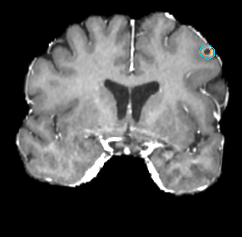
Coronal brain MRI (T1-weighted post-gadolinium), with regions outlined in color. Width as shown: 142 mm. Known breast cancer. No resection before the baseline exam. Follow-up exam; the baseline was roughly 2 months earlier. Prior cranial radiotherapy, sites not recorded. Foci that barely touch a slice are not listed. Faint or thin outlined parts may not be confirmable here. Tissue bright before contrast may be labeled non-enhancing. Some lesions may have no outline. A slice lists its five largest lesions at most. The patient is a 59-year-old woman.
Cyan: tumor; orange: non-enhancing core.
Findings: There is a poorly enhancing lesion in the left frontal lobe, measuring 9 × 7 mm.